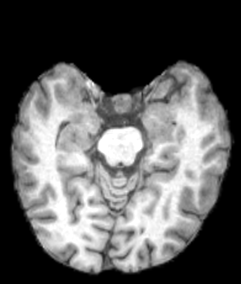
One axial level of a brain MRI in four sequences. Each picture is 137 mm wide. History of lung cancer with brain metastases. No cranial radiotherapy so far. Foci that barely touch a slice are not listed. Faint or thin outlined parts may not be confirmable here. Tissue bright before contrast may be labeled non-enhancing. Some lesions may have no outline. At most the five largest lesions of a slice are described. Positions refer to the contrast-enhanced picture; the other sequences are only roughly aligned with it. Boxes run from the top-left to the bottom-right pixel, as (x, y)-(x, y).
Pre-contrast T1-weighted image.
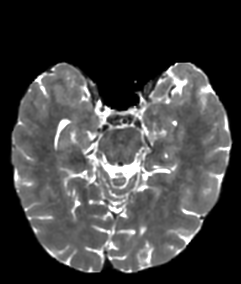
T2-weighted image.
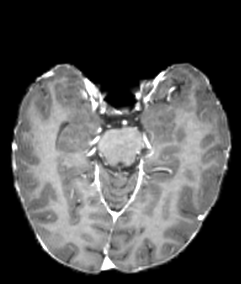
Contrast-enhanced T1-weighted image.
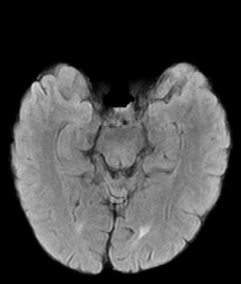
FLAIR image.
Near the midline there is a thin, surface-based enhancing metastasis, 11 × 5 mm. Location in the picture: box (110, 108)-(129, 116).